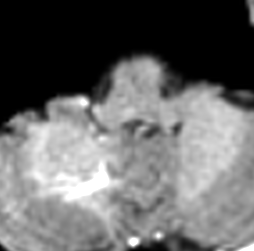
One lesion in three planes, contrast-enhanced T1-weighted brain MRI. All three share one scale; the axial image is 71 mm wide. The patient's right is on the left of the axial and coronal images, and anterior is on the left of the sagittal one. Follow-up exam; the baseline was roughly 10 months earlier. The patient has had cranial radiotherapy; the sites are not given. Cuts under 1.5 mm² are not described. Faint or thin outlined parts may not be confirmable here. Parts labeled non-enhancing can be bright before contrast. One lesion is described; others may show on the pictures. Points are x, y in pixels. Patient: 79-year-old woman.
Axial: 5 × 4 mm, faint, (128, 112).
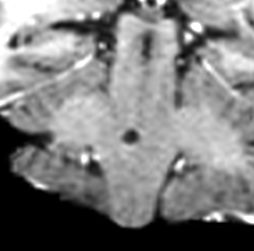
Coronal: 4 mm, faint, (123, 148).
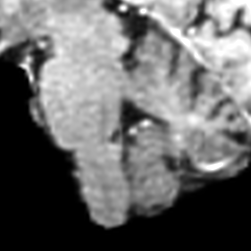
Sagittal: 4 mm, (112, 147).
{"lesion": "enhancement along the surgical cavity in the brainstem", "size": "5 mm in the axial plane and 2 mm in height, 0.01 mL"}